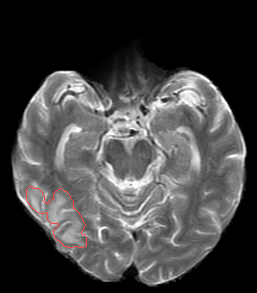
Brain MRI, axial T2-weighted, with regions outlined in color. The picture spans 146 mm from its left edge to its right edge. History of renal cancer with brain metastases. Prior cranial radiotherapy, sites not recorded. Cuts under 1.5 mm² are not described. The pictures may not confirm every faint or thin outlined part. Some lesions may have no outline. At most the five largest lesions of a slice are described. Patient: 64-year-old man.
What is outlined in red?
Edema, covering 5.8 cm² of this slice.